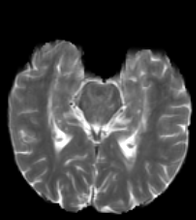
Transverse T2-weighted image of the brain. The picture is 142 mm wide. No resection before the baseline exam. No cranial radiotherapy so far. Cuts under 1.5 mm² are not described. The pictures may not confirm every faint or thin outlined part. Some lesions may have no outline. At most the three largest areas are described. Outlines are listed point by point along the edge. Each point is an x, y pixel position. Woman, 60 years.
{"edema 1": "19 × 14 mm in the brainstem; outline 91,85 93,87 97,88 99,97 104,91 111,90 111,99 109,101 105,101 103,104 94,104 94,102 87,95 87,88", "edema 2": "6 × 4 mm; outline 92,81 99,81 100,85 99,85 98,87 95,85 92,84"}